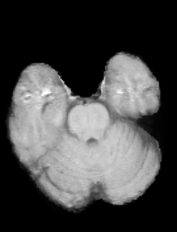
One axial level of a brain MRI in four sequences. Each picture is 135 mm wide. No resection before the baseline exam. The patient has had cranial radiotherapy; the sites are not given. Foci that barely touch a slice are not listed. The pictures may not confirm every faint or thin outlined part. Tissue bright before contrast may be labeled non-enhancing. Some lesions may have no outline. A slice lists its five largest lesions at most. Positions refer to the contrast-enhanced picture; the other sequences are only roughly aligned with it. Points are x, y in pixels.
Pre-contrast T1-weighted image.
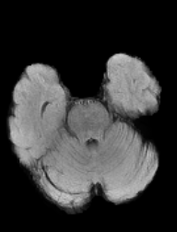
T2 FLAIR image.
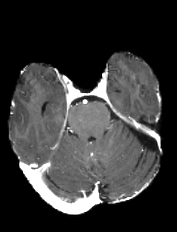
T1-weighted post-gadolinium image.
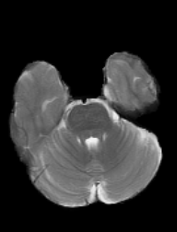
T2-weighted image.
{"lesion 1": "plaque-like enhancing deposit over the left temporal region, 12 mm from end to end in two parts; parts at (156, 87) and (157, 93)"}